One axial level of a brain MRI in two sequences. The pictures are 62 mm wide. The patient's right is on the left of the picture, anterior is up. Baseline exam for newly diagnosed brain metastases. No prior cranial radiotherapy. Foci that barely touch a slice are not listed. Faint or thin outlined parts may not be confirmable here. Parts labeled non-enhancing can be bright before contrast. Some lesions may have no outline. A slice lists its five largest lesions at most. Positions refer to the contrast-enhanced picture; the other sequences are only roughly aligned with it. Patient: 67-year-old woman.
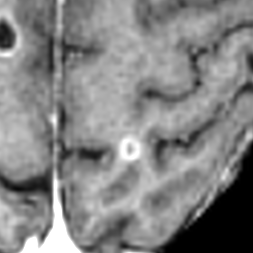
Contrast-enhanced T1-weighted image.
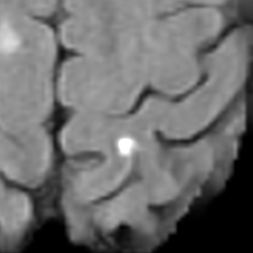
FLAIR image.
In the right frontoparietal region there is a ring-enhancing lesion, 13 × 7 mm in the part shown. It enhances as a rim around a non-enhancing center. There is a metastasis in the left frontoparietal region, measuring 8 × 7 mm. It has a part labeled non-enhancing.